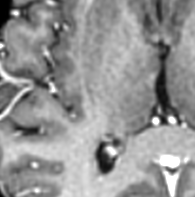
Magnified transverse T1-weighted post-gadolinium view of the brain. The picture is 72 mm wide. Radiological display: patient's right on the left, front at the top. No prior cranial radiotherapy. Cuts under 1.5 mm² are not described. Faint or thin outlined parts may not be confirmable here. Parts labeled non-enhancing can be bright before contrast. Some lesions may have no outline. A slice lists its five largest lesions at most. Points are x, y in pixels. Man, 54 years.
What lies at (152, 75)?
Near the midline there is an enhancing metastasis, 4 mm.
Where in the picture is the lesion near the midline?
(152, 75).